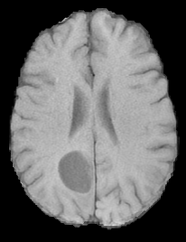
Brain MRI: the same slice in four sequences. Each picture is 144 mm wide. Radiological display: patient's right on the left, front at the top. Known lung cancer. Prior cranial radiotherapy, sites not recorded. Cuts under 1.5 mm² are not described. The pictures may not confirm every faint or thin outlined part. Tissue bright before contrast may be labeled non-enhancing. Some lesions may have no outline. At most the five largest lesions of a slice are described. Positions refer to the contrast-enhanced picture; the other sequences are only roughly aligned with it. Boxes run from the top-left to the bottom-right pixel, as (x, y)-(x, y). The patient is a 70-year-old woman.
Pre-contrast T1-weighted image.
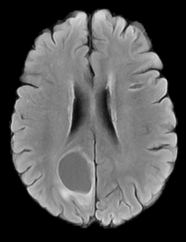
FLAIR image.
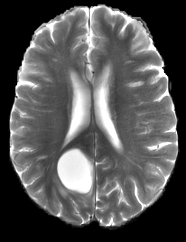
T2-weighted image.
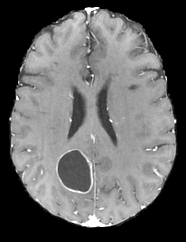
Contrast-enhanced T1-weighted image.
A ring-enhancing metastasis in the right parieto-occipital region measures 38 × 30 mm. It is ring-enhancing. T2/FLAIR-bright signal of 34 × 28 mm, in keeping with edema, is outlined beside it. Location in the picture: box (56, 147)-(94, 194).